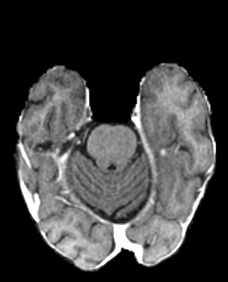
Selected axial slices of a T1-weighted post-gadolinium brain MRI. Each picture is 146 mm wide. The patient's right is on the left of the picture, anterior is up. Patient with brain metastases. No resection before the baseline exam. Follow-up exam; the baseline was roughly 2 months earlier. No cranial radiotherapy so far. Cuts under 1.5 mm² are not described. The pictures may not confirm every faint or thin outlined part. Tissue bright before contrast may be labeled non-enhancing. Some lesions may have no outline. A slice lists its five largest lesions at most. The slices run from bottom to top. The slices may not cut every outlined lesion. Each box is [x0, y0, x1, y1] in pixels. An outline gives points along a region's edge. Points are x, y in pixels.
Slice 1: Enhancing metastasis in the left temporal lobe, 5 mm, box [160, 149, 166, 156].
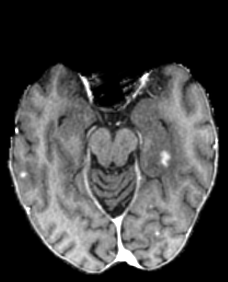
Slice 2: Enhancing metastasis in the right temporal lobe, 5 mm, box [20, 172, 26, 177]; poorly enhancing lesion in the left temporo-occipital region, 2 mm, box [150, 205, 153, 208]; metastasis in the left temporo-occipital region, 3 mm, box [155, 231, 159, 235]; metastasis in the left temporal lobe, 11 × 8 mm, box [159, 150, 172, 166].
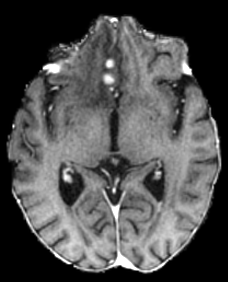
Slice 3: Enhancing lesion in the right cerebral hemisphere, 16 × 10 mm in two parts, parts at box [102, 73, 115, 84] and box [104, 59, 115, 69]; metastasis in the left parieto-occipital region, 5 × 3 mm, box [158, 203, 161, 211].
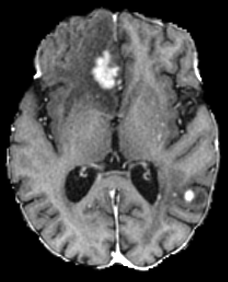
Slice 4: Enhancing lesion in the right cerebral hemisphere, 26 × 18 mm, box [92, 50, 120, 90]; enhancing lesion in the left deep gray matter, 4 mm, box [158, 134, 161, 140]; enhancing metastasis in the left parietal lobe, 4 mm, box [158, 194, 161, 199]; enhancing lesion in the left deep gray matter, 2 mm, box [161, 123, 164, 126]; metastasis in the left temporoparietal region, 9 × 7 mm, box [184, 189, 195, 203].
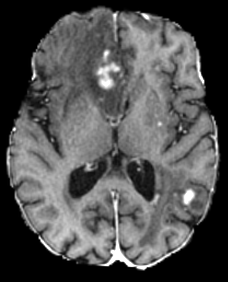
Slice 5: Enhancing metastasis in the right cerebral hemisphere, 26 × 16 mm, box [95, 50, 120, 90]; enhancing metastasis in the left parietal lobe, 9 × 4 mm, outline 157,194 159,194 158,202 156,204 154,203 150,205; faint lesion in the left fronto-insular region, 4 mm, box [155, 66, 159, 71]; enhancing metastasis in the left deep gray matter, 3 mm, box [158, 122, 162, 126]; metastasis in the left temporoparietal region, 14 × 11 mm in two parts, parts at box [174, 194, 176, 196] and box [183, 189, 195, 205].
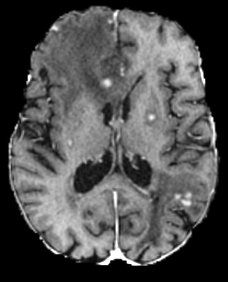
Slice 6: Metastasis in the right frontal lobe, 4 mm, box [51, 25, 58, 31]; lesion in the right deep gray matter, 5 mm, box [80, 98, 87, 104]; enhancing metastasis in the right cerebral hemisphere, 6 × 6 mm, box [103, 79, 112, 88]; enhancing metastasis in the left deep gray matter, 5 mm, box [148, 115, 154, 120]; enhancing metastasis in the left temporoparietal region, 12 × 9 mm, box [175, 193, 192, 206] (eight outlined lesions in all).
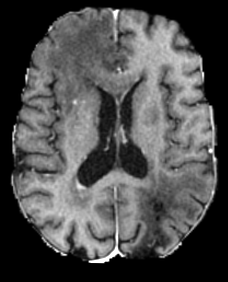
Slice 7: Enhancing lesion in the right subinsular region, 3 mm, box [73, 101, 77, 104]; metastasis in the right parietal lobe, 12 × 6 mm, box [75, 180, 86, 197]; faint lesion in the right deep gray matter, 5 mm, box [81, 101, 87, 107].
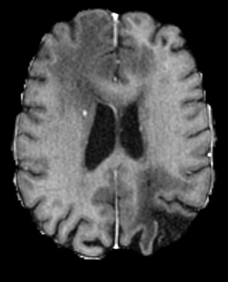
Slice 8: Enhancing lesion in the right cerebral hemisphere, 4 mm, box [82, 110, 88, 116].
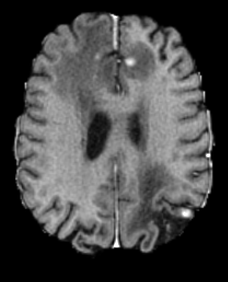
Slice 9: Poorly enhancing lesion in the right frontal lobe, 2 mm, box [93, 76, 95, 79]; enhancing metastasis in the right frontal lobe, 4 mm, box [95, 55, 100, 59]; enhancing nodule in the left frontal lobe, 7 × 7 mm, box [125, 57, 136, 66]; metastasis in the left parietal lobe, 8 × 7 mm, box [181, 209, 192, 218].
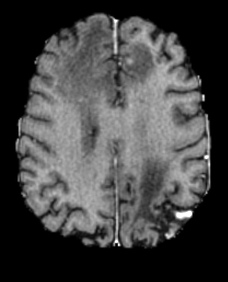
Slice 10: Enhancing nodule in the left frontal lobe, 4 mm, box [128, 59, 132, 64]; metastatic lesion in the left parietal lobe, 12 × 6 mm, box [175, 210, 193, 219].
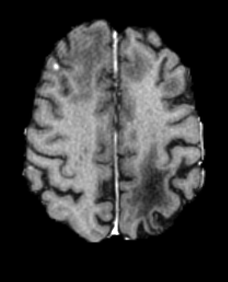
Slice 11: Enhancing metastasis in the right parietal lobe, 4 mm, box [28, 166, 33, 171]; enhancing metastasis in the right frontal lobe, 6 × 4 mm, box [52, 62, 59, 71]; enhancing metastasis in the paramedian parietal region, 2 mm, box [106, 216, 109, 218].
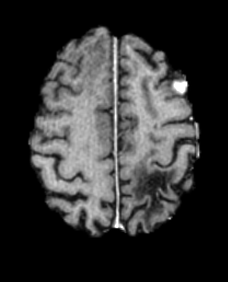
Slice 12: Enhancing metastasis in the left frontal lobe, 10 × 10 mm, box [173, 80, 187, 94].
Outlined metastases on these slices: 29. The largest by volume lies in the right cerebral hemisphere and measures 26 × 18 mm.